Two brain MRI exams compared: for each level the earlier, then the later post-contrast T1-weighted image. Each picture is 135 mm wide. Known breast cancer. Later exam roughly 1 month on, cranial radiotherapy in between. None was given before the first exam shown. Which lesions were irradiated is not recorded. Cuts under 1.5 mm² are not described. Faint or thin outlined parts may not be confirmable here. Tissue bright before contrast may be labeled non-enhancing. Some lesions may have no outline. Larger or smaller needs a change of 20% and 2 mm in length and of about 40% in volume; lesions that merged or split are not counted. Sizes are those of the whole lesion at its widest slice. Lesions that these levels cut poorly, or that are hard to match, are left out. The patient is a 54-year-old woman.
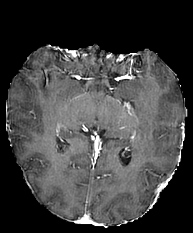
Level 1, earlier: lesion over the left cerebral hemisphere, 110 mm.
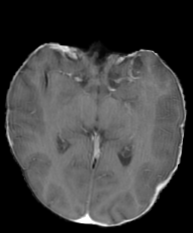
Level 1, later: the lesion over the left cerebral hemisphere has a volume of 28 mL, previously 13 mL.
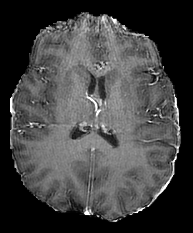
Level 2, earlier: lesion over the left cerebral hemisphere, 110 mm.
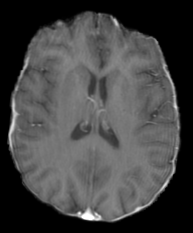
Level 2, later: the lesion over the left cerebral hemisphere has a volume of 28 mL, previously 13 mL.
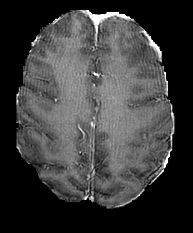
Level 3, earlier: lesion over the left cerebral hemisphere, 110 mm; lesion over the right cerebral hemisphere, 46 mm.
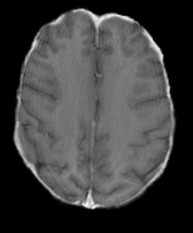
Level 3, later: the lesion over the left cerebral hemisphere has a volume of 28 mL, previously 13 mL; the lesion over the right cerebral hemisphere has a volume of 17 mL, previously 3.8 mL.
- Lesions described: two.